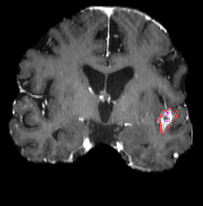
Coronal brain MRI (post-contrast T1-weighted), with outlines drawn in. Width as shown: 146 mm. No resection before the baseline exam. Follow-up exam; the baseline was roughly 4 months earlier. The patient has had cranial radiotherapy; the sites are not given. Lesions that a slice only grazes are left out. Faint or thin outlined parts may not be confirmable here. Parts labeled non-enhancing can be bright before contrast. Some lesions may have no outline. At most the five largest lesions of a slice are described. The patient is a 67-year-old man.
Red: tumor; magenta: non-enhancing core.
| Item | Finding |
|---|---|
| Lesion 1 | enhancing tissue at the cavity margin in the left temporo-insular region, 18 × 11 mm, small non-enhancing parts |